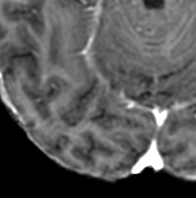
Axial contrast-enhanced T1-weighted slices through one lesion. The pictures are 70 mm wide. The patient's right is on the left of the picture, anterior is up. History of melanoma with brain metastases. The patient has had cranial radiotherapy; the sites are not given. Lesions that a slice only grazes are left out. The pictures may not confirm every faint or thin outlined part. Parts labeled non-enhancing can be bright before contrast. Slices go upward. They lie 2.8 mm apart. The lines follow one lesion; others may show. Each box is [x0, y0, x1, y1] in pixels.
Slice 1: the lesion has no outline here.
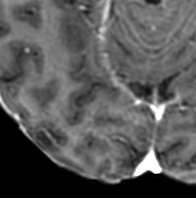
Slice 2: 5 mm in two parts, faint, parts at box [97, 136, 101, 140] and box [101, 144, 105, 148].
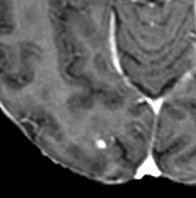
Slice 3: 6 × 4 mm, with a part labeled non-enhancing, box [94, 134, 105, 150].
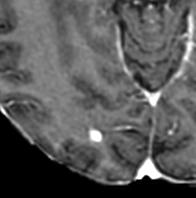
Slice 4: 9 × 6 mm, with a part labeled non-enhancing, box [87, 127, 104, 150].
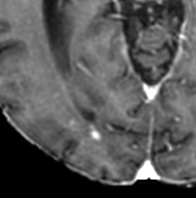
Slice 5: 6 × 4 mm, with a part labeled non-enhancing, box [89, 129, 101, 144].
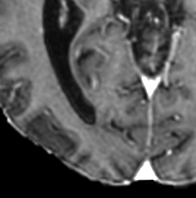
Slice 6: 4 mm, with a part labeled non-enhancing, box [91, 134, 101, 143].
{"lesion": "metastatic lesion near the tentorium on the right", "size": "9 × 6 mm axial, 13 mm high, 0.20 mL", "part labeled non-enhancing": "74%"}